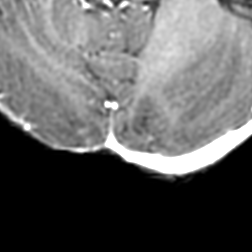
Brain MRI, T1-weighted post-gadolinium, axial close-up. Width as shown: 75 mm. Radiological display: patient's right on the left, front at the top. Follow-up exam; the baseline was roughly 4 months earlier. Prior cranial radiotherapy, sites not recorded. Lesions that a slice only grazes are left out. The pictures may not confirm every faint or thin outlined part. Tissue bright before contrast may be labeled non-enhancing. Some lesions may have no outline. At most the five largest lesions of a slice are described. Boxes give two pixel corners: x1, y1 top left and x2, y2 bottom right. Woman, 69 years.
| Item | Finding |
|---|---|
| Lesion 1 | faint lesion in the cerebellum near the midline, 3 mm; box x1=84 y1=138 x2=93 y2=147 |